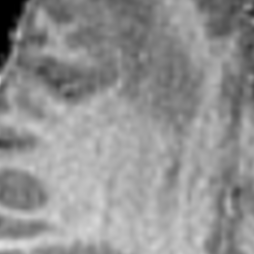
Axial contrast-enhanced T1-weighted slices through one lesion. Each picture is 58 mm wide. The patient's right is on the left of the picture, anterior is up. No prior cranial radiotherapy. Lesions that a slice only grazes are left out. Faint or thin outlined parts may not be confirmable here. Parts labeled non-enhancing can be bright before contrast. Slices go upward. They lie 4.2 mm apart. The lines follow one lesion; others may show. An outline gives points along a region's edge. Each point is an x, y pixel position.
Slice 1: the lesion has no outline here.
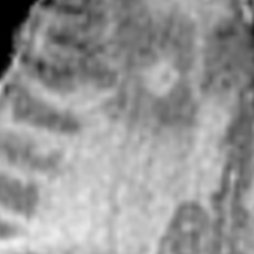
Slice 2: 9 × 8 mm, outline 159,63 169,63 177,69 179,83 166,96 154,97 142,82 142,71.
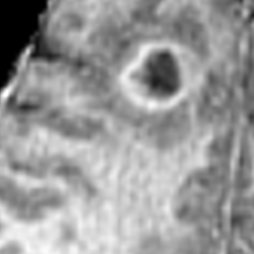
Slice 3: 19 × 16 mm, with a non-enhancing core, outline 152,37 189,49 195,83 171,110 135,110 117,87 120,67.
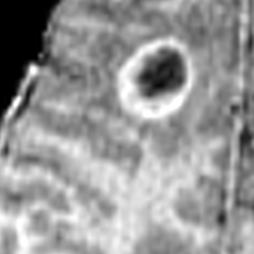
Slice 4: 21 × 18 mm, with a non-enhancing core, outline 160,33 191,46 192,96 168,119 134,119 117,102 117,67.
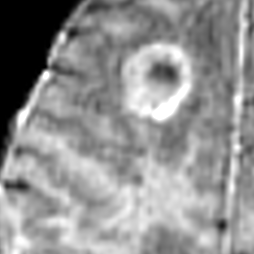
Slice 5: 20 × 17 mm, with a non-enhancing core, outline 155,37 188,47 195,70 192,96 165,125 120,104 120,64.
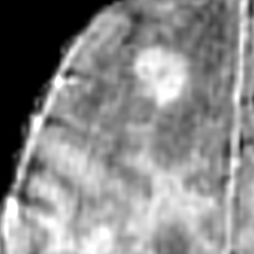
Slice 6: 15 × 14 mm, outline 152,43 189,58 189,92 165,110 132,95 132,55.
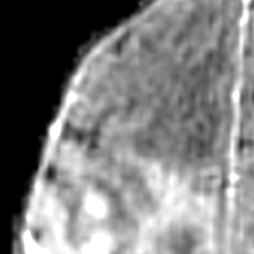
Slice 7: the lesion has no outline here.
- There is an enhancing mass in the right frontal lobe.
- Overall size: 21 × 18 mm axially, 22 mm craniocaudally; volume 3.9 mL.
- The non-enhancing core makes up 29% of its volume.